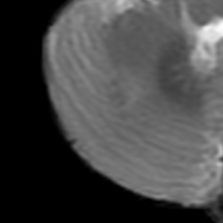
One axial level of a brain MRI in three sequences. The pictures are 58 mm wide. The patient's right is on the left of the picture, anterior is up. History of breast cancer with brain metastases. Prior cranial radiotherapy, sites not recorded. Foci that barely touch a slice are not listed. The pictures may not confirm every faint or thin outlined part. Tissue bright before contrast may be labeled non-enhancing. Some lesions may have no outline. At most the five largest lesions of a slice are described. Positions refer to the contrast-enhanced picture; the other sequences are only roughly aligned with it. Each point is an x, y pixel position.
T2-weighted image.
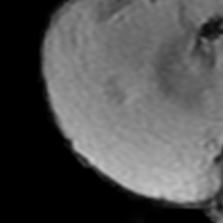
T2 FLAIR image.
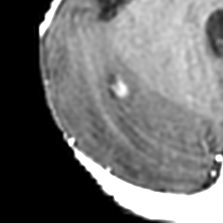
T1-weighted post-gadolinium image.
There is an enhancing lesion in the right cerebellar hemisphere, measuring 6 × 4 mm. Bright T2/FLAIR signal (edema or treatment change) of 5 × 3 mm is outlined beside it. In the picture: (120, 89).